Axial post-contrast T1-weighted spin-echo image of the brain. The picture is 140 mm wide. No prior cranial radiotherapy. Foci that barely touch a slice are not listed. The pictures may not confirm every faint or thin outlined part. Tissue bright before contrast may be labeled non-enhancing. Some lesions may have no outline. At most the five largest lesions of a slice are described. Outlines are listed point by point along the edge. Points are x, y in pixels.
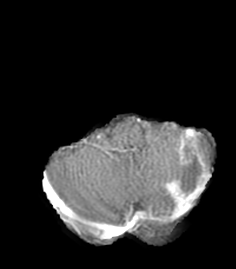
- There is a surgical cavity in the left cerebellar hemisphere, 43 × 22 mm on this slice. Position: outline 191,129 194,131 193,141 196,147 194,152 195,155 190,156 189,157 200,157 200,160 204,164 206,178 197,190 190,192 183,200 175,200 171,188 175,189 177,186 181,185 181,170 184,164 188,162 184,161 184,158 178,156 175,152 175,147 179,145 179,135 186,135.
- Enhancement along the surgical cavity in the left cerebellar hemisphere measures 14 mm long and up to 5 mm thick. In the picture: outline 173,180 175,180 177,182 177,184 179,186 178,186 176,189 172,188 171,189 171,191 173,194 173,197 176,200 180,200 178,203 173,200 171,197 171,195 167,191 167,189 165,187 165,184 168,181 172,181.